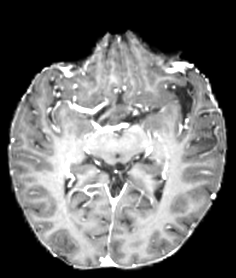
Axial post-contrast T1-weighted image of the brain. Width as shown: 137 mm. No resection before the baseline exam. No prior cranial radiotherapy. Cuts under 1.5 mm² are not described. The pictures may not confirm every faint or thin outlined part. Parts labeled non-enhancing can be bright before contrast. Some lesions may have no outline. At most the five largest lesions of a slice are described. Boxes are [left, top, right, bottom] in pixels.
{"lesion 1": "metastasis in the right temporal lobe, 2 mm; box [42, 129, 46, 132]"}